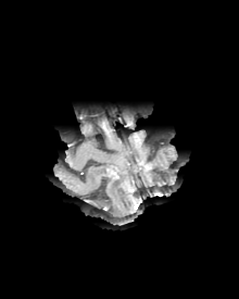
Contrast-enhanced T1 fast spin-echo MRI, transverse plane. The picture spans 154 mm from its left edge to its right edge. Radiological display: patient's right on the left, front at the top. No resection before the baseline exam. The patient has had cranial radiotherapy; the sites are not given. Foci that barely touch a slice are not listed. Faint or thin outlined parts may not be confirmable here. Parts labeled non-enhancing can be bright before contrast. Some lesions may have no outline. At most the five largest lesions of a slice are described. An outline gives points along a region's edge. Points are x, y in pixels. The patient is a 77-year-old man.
There is a faint lesion in the right frontoparietal region, measuring 12 × 11 mm. In the picture: outline (108, 162) (116, 163) (122, 169) (122, 175) (118, 179) (109, 178) (105, 174) (104, 167).